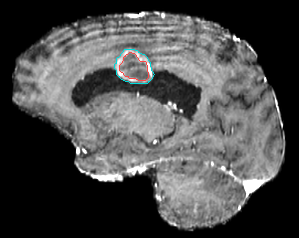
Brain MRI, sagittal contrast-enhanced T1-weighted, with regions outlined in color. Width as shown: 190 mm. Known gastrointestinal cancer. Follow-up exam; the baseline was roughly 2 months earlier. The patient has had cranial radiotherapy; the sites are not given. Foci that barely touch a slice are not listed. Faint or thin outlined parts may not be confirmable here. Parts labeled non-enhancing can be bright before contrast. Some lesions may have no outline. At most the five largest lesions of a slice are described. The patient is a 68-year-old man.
Cyan: tumor; red: non-enhancing core.
Findings: In the right cerebral hemisphere there is a ring-enhancing lesion, 26 × 20 mm. A rim of enhancement surrounds a non-enhancing core.